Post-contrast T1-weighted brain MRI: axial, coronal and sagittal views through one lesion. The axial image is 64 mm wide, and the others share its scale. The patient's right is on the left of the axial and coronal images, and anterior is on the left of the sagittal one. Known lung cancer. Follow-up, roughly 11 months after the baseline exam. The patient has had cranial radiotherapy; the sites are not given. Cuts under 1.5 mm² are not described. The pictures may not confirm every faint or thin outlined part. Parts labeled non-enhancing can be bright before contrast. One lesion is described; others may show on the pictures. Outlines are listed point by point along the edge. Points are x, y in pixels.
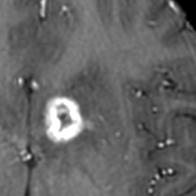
Axial: 18 × 17 mm, outline (56, 94) (72, 96) (81, 105) (84, 118) (92, 120) (94, 126) (85, 129) (71, 143) (54, 146) (44, 135) (42, 111) (45, 103).
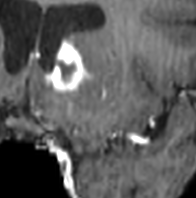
Coronal: 18 × 16 mm, outline (63, 38) (73, 43) (81, 52) (88, 73) (94, 78) (86, 80) (76, 90) (56, 94) (51, 86) (44, 84) (43, 79) (45, 73) (49, 72) (55, 64) (55, 52) (62, 44).
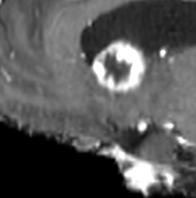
Sagittal: 19 × 18 mm, outline (120, 37) (143, 53) (147, 74) (140, 88) (110, 95) (95, 80) (91, 64) (103, 47).
{"lesion": "enhancing lesion in the left deep gray matter", "size": "18 × 17 mm axial, 18 mm high, 1.9 mL", "non-enhancing core": "14%"}